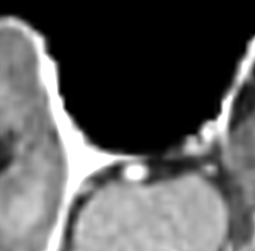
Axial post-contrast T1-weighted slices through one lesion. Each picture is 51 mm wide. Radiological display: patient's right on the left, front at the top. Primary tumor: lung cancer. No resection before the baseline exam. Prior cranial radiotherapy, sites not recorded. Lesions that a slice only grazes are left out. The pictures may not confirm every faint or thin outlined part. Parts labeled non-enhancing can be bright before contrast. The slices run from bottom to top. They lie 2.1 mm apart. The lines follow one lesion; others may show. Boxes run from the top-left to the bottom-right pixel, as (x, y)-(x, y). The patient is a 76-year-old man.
Slice 1: the lesion has no outline here.
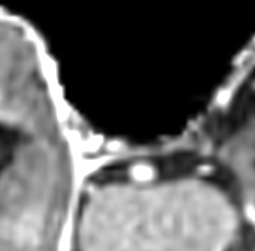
Slice 2: the lesion has no outline here.
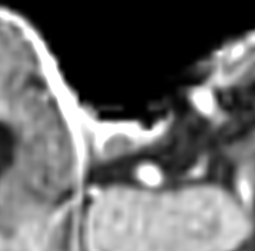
Slice 3: 8 × 4 mm, box (138, 117)-(173, 145).
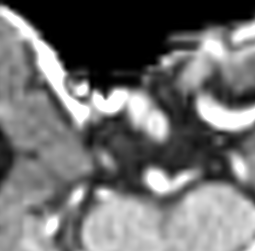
Slice 4: 10 × 5 mm, box (141, 100)-(166, 144).
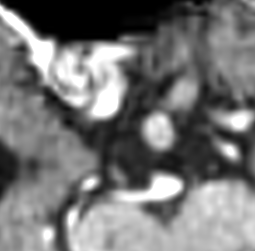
Slice 5: 8 × 7 mm, box (141, 110)-(173, 149).
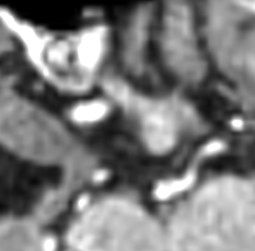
Slice 6: 9 × 7 mm, box (141, 108)-(173, 153).
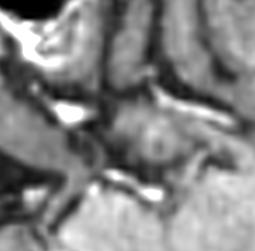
Slice 7: 8 × 8 mm, box (141, 117)-(173, 153).
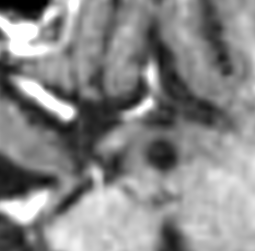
Slice 8: 7 × 5 mm in two parts, faint, parts at box (141, 124)-(164, 145) and box (165, 131)-(173, 141).
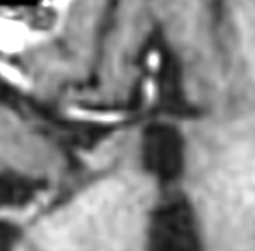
Slice 9: the lesion has no outline here.
There is a metastasis near the midline. It measures 10 × 5 mm in the axial plane and 14 mm in total height, with a volume of 0.39 mL.